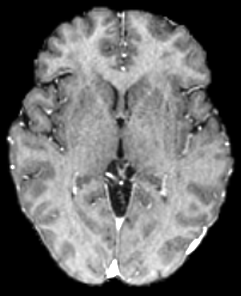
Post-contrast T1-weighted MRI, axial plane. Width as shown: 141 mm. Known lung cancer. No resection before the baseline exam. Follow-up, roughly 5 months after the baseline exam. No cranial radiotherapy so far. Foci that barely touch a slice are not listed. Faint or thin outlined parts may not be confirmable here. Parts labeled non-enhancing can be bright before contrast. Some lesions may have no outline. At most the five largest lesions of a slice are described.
An enhancing nodule in the left occipital lobe measures 4 mm.